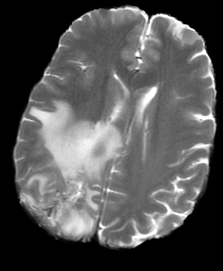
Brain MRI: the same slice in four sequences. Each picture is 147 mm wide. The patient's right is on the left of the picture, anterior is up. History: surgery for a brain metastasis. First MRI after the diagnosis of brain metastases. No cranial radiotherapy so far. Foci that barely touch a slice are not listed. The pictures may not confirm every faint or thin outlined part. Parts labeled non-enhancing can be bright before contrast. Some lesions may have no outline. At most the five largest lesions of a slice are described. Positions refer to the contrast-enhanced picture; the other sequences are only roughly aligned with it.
T2-weighted image.
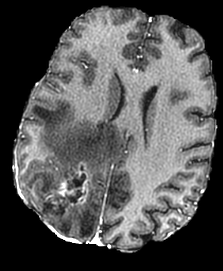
Contrast-enhanced T1-weighted image.
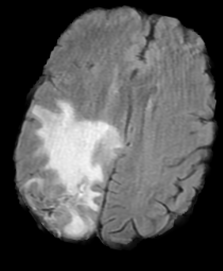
T2 FLAIR image.
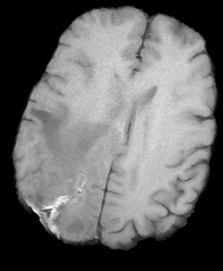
Unenhanced T1-weighted image.
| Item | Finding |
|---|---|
| Cavity | in the right parietal lobe, 39 × 18 mm, edema 93 × 72 mm |
| Lesion 1 | enhancing tissue at the cavity margin in the right parietal lobe, 32 × 22 mm in three parts, within the edema around the cavity |